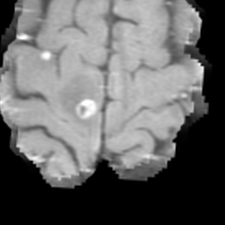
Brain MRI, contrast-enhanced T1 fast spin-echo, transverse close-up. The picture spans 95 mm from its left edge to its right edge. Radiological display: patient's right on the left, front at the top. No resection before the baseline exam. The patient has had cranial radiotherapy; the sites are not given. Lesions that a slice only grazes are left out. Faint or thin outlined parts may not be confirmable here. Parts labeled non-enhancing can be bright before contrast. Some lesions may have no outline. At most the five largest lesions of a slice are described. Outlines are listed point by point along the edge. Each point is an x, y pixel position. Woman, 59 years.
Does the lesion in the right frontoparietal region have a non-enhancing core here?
Yes, a non-enhancing core is outlined in it.
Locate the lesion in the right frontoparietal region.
Outline 86,101 99,108 99,118 89,124 81,124 73,112.